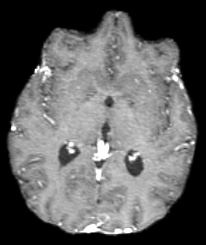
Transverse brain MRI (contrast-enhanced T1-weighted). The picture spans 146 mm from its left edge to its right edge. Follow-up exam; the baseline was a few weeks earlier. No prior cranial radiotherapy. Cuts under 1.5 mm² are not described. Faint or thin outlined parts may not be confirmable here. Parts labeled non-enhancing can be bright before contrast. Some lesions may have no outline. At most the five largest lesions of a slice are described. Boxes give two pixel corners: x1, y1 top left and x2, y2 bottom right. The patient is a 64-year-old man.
- There is a centrally non-enhancing metastasis in the left occipital lobe, measuring 10 × 8 mm. It is ring-enhancing. Location in the picture: box x1=97 y1=214 x2=110 y2=225.